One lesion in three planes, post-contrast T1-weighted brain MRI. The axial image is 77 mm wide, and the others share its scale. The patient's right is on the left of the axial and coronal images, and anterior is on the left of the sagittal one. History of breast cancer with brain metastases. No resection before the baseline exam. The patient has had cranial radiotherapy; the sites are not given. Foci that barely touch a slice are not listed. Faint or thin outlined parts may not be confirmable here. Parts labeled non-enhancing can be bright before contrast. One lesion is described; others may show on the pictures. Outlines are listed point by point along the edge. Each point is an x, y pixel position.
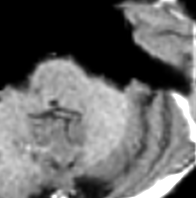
Axial: 9 × 5 mm, faint, outline 49,95 62,97 65,101 64,105 62,107 44,107 42,99.
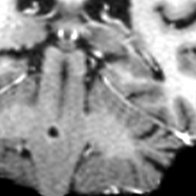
Coronal: 10 × 8 mm, faint, outline 52,126 56,126 58,131 63,131 65,139 54,139 49,144 41,132 49,131.
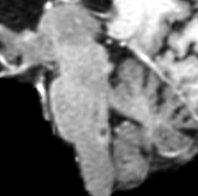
Sagittal: 6 × 5 mm, faint, outline 98,131 107,133 108,140 105,144 98,144 96,139.
The images show a metastatic lesion in the brainstem. Overall size: 9 × 5 mm axially, 7 mm craniocaudally; volume 0.09 mL. About 56% of the lesion does not enhance.